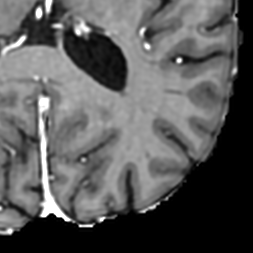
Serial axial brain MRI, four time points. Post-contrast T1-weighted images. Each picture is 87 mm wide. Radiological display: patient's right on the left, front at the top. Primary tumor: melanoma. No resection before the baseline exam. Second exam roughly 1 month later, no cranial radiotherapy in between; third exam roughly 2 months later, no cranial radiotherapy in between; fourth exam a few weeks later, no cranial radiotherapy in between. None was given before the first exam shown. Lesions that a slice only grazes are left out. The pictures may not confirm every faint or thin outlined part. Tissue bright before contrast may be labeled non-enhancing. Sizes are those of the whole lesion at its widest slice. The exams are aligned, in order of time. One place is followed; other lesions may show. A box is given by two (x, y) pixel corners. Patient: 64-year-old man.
First exam: no lesion outlined at this place.
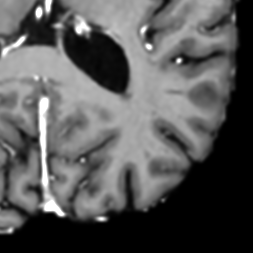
Second exam: no lesion outlined at this place.
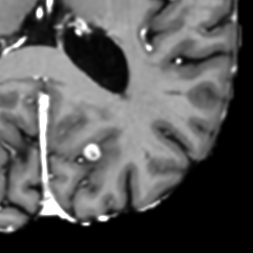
Third exam: 8 × 7 mm, 0.16 mL, box (82, 142)-(101, 160).
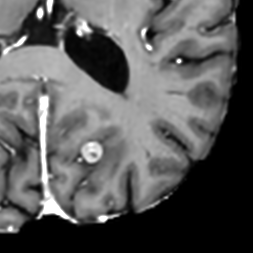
Fourth exam: 9 × 8 mm, 0.29 mL, box (81, 142)-(103, 164).
- Target: a lesion in the left parieto-occipital region.
- On the second exam, it has no outline yet.
- On the third exam, it was not there before and measures 8 mm.
- On the fourth exam, it measures 9 mm, previously 8 mm (volume 0.16 to 0.29 mL).